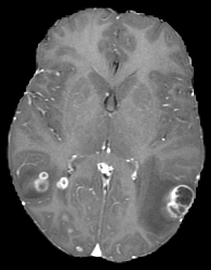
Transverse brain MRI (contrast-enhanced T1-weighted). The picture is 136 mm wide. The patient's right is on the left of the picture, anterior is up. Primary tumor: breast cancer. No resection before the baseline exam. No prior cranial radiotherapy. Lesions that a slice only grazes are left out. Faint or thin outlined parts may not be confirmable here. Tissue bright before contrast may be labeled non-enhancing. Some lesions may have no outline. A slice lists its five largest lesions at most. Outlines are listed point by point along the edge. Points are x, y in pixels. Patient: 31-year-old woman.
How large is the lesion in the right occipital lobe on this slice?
About 6 × 4 mm.
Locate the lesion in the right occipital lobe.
Outline 77,246 80,246 84,250 83,252 78,252 75,248.
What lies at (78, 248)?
There is an enhancing metastasis in the right occipital lobe, measuring 6 × 4 mm.